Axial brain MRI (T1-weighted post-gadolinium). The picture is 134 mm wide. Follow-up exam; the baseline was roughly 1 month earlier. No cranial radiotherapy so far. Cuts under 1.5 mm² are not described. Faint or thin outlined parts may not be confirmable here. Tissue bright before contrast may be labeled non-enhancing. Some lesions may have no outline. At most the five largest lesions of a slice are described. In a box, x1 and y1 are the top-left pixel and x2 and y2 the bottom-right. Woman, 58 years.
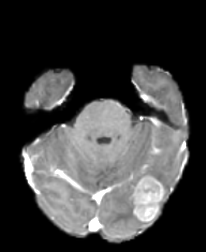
- An enhancing mass near the tentorium on the left measures 32 × 24 mm. It is partly non-enhancing. In the picture: box x1=126 y1=176 x2=164 y2=223.